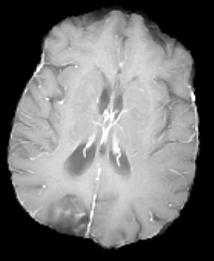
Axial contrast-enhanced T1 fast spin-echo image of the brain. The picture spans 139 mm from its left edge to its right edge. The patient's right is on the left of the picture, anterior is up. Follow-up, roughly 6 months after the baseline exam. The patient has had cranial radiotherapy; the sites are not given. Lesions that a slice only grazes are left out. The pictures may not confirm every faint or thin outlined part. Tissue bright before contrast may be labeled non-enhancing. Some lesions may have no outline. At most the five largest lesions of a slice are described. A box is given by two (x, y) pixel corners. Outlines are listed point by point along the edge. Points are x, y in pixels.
- Postoperative cavity in the right parieto-occipital region, 28 × 28 mm. Position: outline (74, 195) (87, 212) (86, 230) (81, 238) (63, 237) (44, 219) (57, 211) (63, 199).
- In the right parieto-occipital region there is enhancement along the surgical cavity, 5 × 3 mm. It barely stands out from the surrounding brain here. Location in the picture: outline (56, 204) (59, 205) (59, 208) (57, 209) (57, 212) (54, 212) (54, 207).
- There is enhancing tissue at the cavity margin in the right parieto-occipital region, measuring 3 mm. It is faint on this slice. In the picture: box (80, 210)-(84, 212).